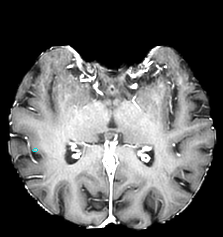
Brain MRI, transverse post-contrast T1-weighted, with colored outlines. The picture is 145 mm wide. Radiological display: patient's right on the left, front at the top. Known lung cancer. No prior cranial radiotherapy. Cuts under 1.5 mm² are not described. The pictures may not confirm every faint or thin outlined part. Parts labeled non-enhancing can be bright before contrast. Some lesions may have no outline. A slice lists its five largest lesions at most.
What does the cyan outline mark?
There is a lesion in the right temporal lobe, measuring 3 mm. Its enhancement is faint at this level.